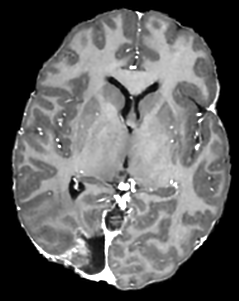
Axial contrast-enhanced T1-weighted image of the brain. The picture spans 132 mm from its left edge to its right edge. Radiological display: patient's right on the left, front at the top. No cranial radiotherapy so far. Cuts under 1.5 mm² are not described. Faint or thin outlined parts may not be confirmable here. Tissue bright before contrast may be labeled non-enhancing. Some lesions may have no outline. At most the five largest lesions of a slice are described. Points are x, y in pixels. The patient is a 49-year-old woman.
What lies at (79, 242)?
In the right cerebral hemisphere there is enhancing tissue at the cavity margin, 16 × 11 mm in two parts.